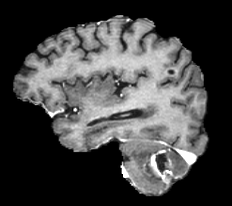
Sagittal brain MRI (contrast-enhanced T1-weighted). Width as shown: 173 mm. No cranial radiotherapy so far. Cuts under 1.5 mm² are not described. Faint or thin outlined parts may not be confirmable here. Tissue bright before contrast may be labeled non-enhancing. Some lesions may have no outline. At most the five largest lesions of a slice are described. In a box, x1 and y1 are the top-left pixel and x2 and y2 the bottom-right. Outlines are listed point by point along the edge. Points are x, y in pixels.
Postoperative cavity in the right cerebellar hemisphere, 31 × 19 mm. Position: box x1=147 y1=142 x2=174 y2=183. Enhancing tissue at the cavity margin, 24 × 11 mm in four parts, lies in the right cerebellar hemisphere. Position: largest parts at outline 146,156 148,157 148,163 146,164 146,171 150,174 151,174 150,176 146,175 144,173 144,163 146,161 and box x1=151 y1=168 x2=160 y2=177 and box x1=162 y1=176 x2=166 y2=181. A ring-enhancing lesion in the right parietal lobe measures 11 × 8 mm. Its center does not enhance. Position: box x1=165 y1=68 x2=179 y2=77. There is enhancing tissue at the cavity margin near the tentorium on the right, measuring 4 mm. Location in the picture: box x1=166 y1=149 x2=172 y2=152.